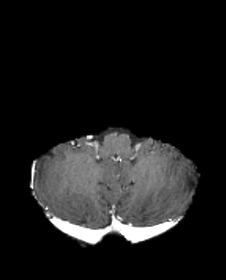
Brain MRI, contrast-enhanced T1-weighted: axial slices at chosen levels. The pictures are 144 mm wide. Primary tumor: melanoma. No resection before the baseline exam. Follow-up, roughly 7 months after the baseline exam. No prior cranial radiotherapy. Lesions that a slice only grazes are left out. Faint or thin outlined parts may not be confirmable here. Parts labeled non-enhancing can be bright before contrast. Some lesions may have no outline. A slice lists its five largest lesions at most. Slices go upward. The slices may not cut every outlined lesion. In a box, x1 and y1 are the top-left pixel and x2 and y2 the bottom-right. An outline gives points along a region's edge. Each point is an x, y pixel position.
Slice 1: No metastasis is outlined at this level.
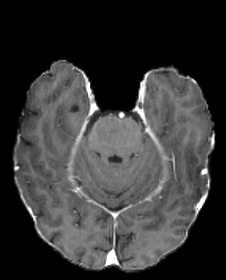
Slice 2: No metastasis recorded here.
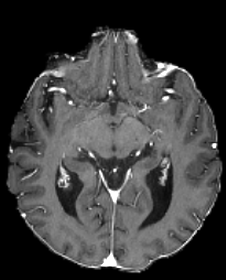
Slice 3: No metastasis recorded here.
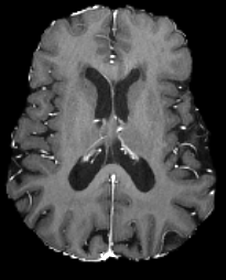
Slice 4: No metastasis is outlined at this level.
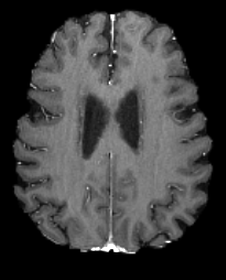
Slice 5: No metastasis is outlined at this level.
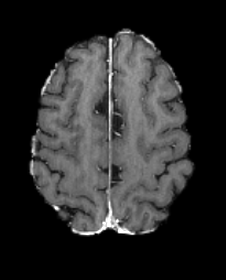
Slice 6: No metastasis is outlined at this level.
- The exam has no outlined metastasis.